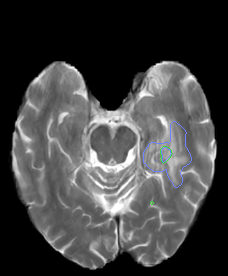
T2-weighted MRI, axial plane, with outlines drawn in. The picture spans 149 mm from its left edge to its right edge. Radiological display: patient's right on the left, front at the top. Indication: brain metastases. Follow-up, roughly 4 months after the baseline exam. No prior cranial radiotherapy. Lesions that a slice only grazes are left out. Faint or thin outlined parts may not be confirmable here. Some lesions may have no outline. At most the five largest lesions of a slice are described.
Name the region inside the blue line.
Edema, covering 6.1 cm² of this slice.
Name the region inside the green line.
In the left temporo-occipital region there is a lesion, 2 mm. In the left temporal lobe there is a lesion, 11 × 8 mm.